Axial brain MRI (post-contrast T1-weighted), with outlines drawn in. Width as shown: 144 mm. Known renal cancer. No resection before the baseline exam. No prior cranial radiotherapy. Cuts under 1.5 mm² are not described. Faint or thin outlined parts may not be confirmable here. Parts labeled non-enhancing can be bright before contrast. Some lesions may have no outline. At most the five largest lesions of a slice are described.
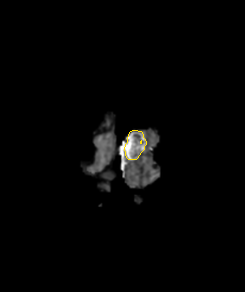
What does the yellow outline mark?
Over the left frontal region there is a plaque-like enhancing deposit, 18 × 12 mm.